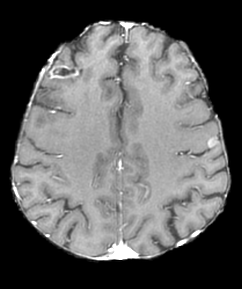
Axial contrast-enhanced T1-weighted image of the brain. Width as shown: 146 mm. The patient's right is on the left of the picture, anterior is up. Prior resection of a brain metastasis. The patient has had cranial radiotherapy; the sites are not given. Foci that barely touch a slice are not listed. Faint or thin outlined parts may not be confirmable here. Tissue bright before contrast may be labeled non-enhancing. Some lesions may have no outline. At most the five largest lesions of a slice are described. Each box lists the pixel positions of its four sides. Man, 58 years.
{"cavity": "in the right frontal lobe, 13 × 6 mm; box left=52, top=68, right=74, bottom=77", "lesion 1": "enhancement along the surgical cavity in the right frontal lobe, 18 mm long and up to 3 mm thick; box left=50, top=64, right=80, bottom=80", "lesion 2": "enhancing lesion in the left frontoparietal region, 8 × 6 mm; box left=207, top=136, right=218, bottom=147"}